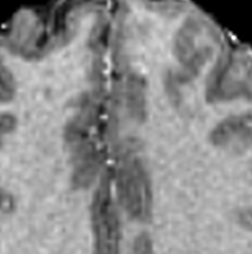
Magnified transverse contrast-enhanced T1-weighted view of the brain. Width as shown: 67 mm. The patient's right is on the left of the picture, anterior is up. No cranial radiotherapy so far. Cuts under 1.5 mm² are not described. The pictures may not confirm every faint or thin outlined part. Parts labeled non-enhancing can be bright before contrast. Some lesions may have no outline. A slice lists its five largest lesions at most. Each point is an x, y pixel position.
- A faint lesion in the left frontal lobe measures 2 mm. Location in the picture: (145, 69).